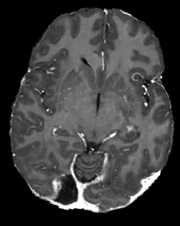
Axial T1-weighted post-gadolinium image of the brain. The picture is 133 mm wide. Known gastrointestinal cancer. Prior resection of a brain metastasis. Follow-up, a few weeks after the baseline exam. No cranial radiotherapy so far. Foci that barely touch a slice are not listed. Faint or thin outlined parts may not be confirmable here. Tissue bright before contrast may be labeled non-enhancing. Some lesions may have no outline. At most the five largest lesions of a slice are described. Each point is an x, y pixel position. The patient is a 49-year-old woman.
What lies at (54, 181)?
There is enhancing tissue at the cavity margin in the right cerebral hemisphere, measuring 14 × 6 mm in two parts.